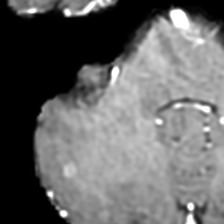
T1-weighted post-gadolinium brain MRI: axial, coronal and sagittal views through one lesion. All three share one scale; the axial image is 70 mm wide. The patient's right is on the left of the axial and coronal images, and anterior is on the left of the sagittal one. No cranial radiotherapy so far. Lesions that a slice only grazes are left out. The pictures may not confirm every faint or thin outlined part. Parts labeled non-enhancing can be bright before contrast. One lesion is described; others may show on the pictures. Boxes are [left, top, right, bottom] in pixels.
Axial: 5 × 5 mm, faint, box [62, 162, 78, 178].
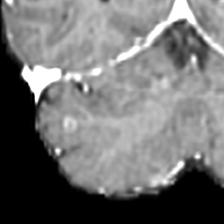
Coronal: 6 × 5 mm, box [62, 113, 78, 129].
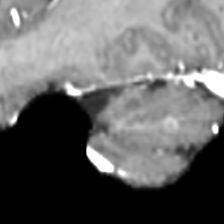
Sagittal: 6 × 5 mm, box [162, 113, 178, 129].
Findings: The images show an enhancing metastasis in the right cerebellar hemisphere. It measures 5 × 5 mm in the axial plane and 5 mm in total height, with a volume of 0.07 mL.